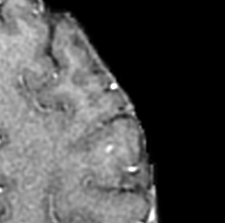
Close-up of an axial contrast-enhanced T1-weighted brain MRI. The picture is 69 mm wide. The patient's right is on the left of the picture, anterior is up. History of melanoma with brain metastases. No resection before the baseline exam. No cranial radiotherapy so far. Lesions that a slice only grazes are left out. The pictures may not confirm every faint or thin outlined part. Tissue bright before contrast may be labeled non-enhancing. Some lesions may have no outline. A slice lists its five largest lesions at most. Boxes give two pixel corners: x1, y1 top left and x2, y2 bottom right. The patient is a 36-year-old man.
A metastasis in the left frontal lobe measures 2 mm. Position: box x1=105 y1=146 x2=112 y2=153.